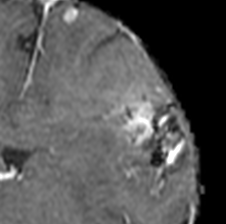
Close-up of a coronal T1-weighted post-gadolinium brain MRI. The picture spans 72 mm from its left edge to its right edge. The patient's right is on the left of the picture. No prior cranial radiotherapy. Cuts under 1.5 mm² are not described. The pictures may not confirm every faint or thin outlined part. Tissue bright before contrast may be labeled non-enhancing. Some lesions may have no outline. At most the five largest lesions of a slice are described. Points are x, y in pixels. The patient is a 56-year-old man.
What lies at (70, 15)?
In the left frontal lobe there is an enhancing metastasis, 6 × 5 mm.